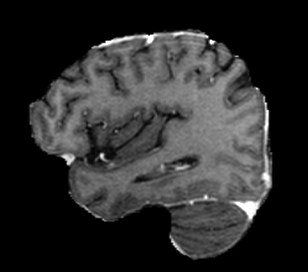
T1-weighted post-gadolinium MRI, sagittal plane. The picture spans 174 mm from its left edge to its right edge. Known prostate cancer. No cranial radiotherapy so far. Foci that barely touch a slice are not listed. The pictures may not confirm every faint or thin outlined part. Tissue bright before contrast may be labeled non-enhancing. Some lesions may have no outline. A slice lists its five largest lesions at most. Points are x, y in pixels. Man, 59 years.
- Two lesions are outlined on this slice.
- There is a sheet-like enhancing lesion over the right frontal region, measuring 32 mm long and up to 3 mm thick. In the picture: (122, 39).
- Over the right frontoparietal region there is a thin, surface-based enhancing metastasis, 85 mm from end to end in two parts. In the picture: parts at (187, 33) and (265, 130).